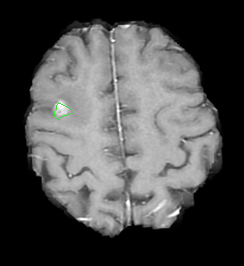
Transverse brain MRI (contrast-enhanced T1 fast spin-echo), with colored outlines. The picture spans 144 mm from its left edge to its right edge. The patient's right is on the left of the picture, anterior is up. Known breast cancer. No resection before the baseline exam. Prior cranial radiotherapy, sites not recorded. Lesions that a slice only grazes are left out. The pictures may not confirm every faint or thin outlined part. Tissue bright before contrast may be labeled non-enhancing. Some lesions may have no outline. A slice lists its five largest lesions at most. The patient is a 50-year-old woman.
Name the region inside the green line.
In the right frontal lobe there is an enhancing lesion, 10 × 8 mm.